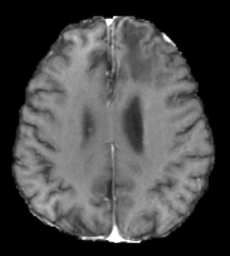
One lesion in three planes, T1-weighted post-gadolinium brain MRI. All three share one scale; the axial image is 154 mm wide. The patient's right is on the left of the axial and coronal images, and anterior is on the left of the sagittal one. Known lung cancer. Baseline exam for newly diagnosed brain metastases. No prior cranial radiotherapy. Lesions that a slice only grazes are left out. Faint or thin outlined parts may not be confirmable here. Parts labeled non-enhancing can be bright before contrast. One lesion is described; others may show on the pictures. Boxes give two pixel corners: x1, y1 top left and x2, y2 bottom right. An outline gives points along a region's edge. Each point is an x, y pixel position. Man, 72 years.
Axial: 13 mm long and up to 3 mm thick, outline 162,32 167,36 168,36 168,37 170,39 171,39 171,40 173,42 174,42 175,47 172,45 170,45 169,43 165,42 165,41 163,39 162,39.
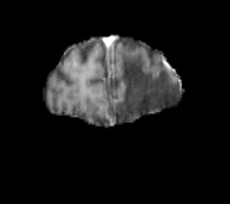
Coronal: 18 mm from end to end in two parts, parts at outline 162,54 164,54 168,62 173,67 173,68 175,69 175,72 172,69 167,69 167,68 165,67 163,64 162,64 and box x1=175 y1=74 x2=178 y2=76.
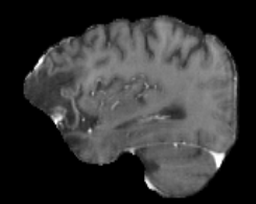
Sagittal: 21 mm from end to end in two parts, parts at box x1=26 y1=72 x2=31 y2=78 and outline 43,54 46,54 45,61 39,69 35,69 34,68 38,63 39,59 42,57.
Findings: The images show a plaque-like enhancing deposit over the left frontal region. It extends over 13 mm in the axial plane and 16 mm in height; volume 0.27 mL.